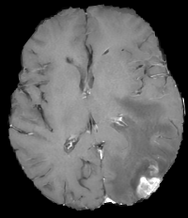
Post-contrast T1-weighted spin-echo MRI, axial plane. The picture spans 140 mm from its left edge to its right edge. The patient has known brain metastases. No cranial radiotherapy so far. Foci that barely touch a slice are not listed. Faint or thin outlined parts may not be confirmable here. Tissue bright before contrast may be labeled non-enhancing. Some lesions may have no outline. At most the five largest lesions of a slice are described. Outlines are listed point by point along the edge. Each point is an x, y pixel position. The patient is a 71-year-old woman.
In the left parieto-occipital region there is an enhancing mass, 39 × 24 mm. A small part of it does not enhance. Location in the picture: outline 143,158 149,158 153,163 157,165 157,167 159,168 158,175 161,178 163,176 166,167 169,165 170,168 166,173 164,180 160,183 157,189 148,198 141,200 138,204 135,204 143,198 135,191 138,177 138,174 135,171 135,164 140,159.